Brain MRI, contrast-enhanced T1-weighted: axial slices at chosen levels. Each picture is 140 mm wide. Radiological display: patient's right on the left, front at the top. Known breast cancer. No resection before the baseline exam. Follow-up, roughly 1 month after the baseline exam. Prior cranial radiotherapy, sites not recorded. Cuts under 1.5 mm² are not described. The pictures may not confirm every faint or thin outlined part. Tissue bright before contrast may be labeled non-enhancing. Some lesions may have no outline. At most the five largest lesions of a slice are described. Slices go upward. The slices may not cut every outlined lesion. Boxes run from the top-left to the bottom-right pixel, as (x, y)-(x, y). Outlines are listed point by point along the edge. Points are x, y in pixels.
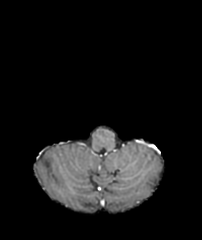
Slice 1: No metastasis is outlined at this level.
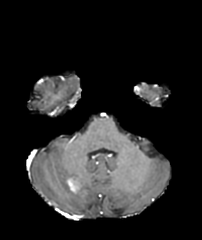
Slice 2: Enhancing lesion in the right cerebellar hemisphere, 16 × 9 mm in three parts.
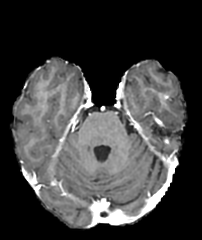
Slice 3: Enhancing metastasis in the left temporal lobe, 5 mm.
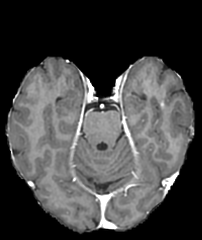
Slice 4: Enhancing lesion in the left temporal lobe, 6 × 3 mm.
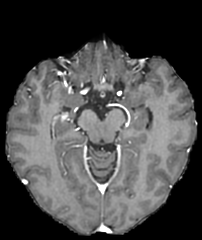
Slice 5: No metastasis is outlined at this level.
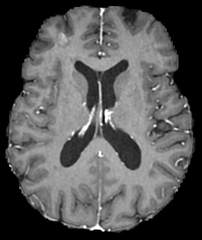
Slice 6: Poorly enhancing lesion in the right frontal lobe, 9 × 7 mm, outline (60, 31) (69, 39) (65, 46) (58, 44).
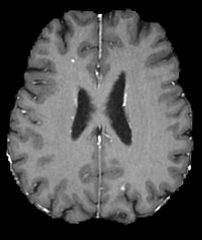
Slice 7: Metastasis in the right frontal lobe, 4 mm; enhancing metastasis in the left parietal lobe, 5 × 4 mm.
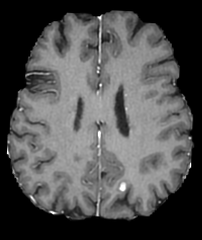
Slice 8: Metastasis in the left parietal lobe, 8 × 6 mm.
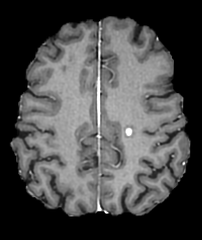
Slice 9: Enhancing metastasis in the left frontoparietal region, 7 × 6 mm.
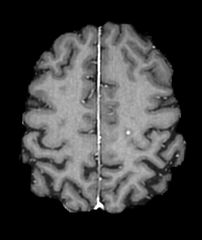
Slice 10: Enhancing nodule in the left frontoparietal region, 4 mm.
Findings: The exam shows seven outlined metastases, 1.4 mL in all. The largest by volume, 16 × 9 mm, is in the right cerebellar hemisphere. Six lie above the tentorium and one below it.
Impression: Multiple brain metastases.